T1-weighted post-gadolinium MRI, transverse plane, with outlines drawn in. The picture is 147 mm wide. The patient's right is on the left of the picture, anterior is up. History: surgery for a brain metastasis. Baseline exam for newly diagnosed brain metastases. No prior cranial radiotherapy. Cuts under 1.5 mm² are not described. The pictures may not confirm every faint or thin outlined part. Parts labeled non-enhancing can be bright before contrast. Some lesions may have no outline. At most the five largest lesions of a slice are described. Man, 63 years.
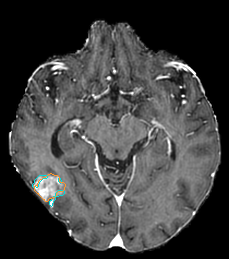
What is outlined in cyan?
In the right cerebral hemisphere there is enhancement along the surgical cavity, 21 × 18 mm in four parts.
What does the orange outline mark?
There is a surgical cavity in the right cerebral hemisphere, 20 × 17 mm on this slice.